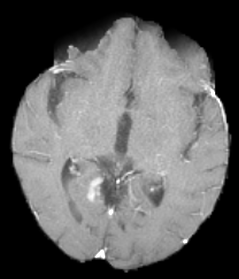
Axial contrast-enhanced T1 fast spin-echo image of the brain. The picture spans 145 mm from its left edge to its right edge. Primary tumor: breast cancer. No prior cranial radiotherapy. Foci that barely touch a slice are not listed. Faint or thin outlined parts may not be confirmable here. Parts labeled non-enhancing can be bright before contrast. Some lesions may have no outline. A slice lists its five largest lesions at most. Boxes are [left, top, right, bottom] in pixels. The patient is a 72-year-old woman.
In the right cerebral hemisphere there is an enhancing lesion, 18 × 11 mm. In the picture: box [85, 175, 101, 204].